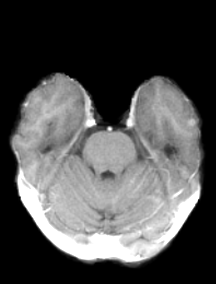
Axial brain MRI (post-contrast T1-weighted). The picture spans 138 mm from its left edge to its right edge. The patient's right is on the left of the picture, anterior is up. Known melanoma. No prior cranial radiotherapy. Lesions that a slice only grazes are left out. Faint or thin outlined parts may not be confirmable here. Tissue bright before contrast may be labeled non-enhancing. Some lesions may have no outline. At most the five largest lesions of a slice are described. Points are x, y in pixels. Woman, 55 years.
Findings: A poorly enhancing lesion, 7 × 6 mm, lies in the left temporal lobe. Position: (190, 122).
Impression: Poorly enhancing lesion in the left temporal lobe.